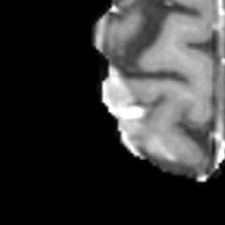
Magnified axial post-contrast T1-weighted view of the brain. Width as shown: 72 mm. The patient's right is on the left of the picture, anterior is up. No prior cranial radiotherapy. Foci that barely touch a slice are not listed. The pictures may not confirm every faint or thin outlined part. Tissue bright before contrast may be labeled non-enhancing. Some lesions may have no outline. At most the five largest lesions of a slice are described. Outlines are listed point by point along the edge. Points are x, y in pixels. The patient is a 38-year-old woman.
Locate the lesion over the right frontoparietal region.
Outline (110, 66) (118, 72) (121, 86) (140, 103) (139, 107) (121, 109) (118, 112) (118, 117) (133, 118) (135, 122) (140, 122) (140, 142) (145, 146) (147, 140) (155, 135) (175, 156) (174, 162) (162, 155) (158, 149) (149, 149) (141, 158) (120, 143) (118, 119) (112, 116) (102, 100) (102, 83) (109, 76).
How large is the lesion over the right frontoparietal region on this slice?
About 37 mm long and up to 8 mm thick.